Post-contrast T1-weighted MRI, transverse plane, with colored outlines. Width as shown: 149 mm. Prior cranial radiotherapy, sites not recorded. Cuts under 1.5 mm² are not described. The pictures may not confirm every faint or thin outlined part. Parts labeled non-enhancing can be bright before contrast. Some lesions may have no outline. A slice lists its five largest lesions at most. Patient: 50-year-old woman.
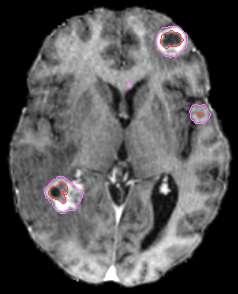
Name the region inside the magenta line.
An enhancing lesion in the right temporoparietal region measures 24 × 22 mm. A non-enhancing core lies within it. A poorly enhancing lesion in or next to the corpus callosum measures 3 mm. There is an enhancing lesion in the left frontal lobe, measuring 20 × 19 mm. It is ring-enhancing. An enhancing lesion in the left frontotemporal region measures 13 × 12 mm. It is partly non-enhancing.
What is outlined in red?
The non-enhancing core, 14 × 10 mm.